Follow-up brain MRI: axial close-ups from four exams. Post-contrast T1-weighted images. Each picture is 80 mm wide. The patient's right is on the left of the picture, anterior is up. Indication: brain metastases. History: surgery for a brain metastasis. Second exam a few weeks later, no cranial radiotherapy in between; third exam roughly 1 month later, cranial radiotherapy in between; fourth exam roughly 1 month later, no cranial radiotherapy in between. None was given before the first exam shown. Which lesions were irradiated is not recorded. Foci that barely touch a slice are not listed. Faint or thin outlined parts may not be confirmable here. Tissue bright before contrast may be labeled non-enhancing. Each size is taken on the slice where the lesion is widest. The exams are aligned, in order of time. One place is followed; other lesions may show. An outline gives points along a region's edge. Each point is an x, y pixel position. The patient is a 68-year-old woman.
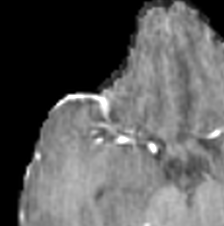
First exam: no lesion outlined at this place.
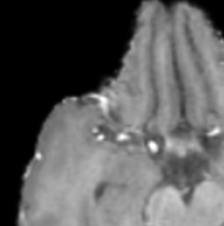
Second exam: no lesion outlined at this place.
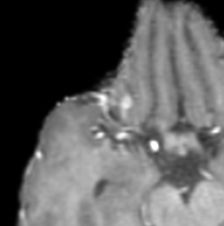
Third exam: 6 × 5 mm, 0.06 mL, outline (125, 97) (133, 99) (135, 104) (130, 109) (121, 111) (121, 100).
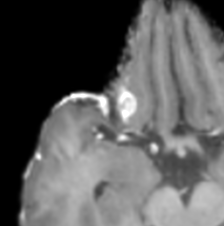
Fourth exam: 10 × 8 mm, 0.19 mL, outline (125, 91) (136, 97) (137, 112) (130, 117) (122, 118) (117, 112) (117, 98).
A metastasis in the right frontal lobe is followed. On the second exam, it has no outline yet. On the third exam, it has newly appeared (6 mm). On the fourth exam, it is larger: 10 mm, previously 6 mm (volume 0.06 to 0.19 mL).